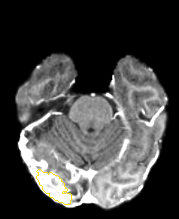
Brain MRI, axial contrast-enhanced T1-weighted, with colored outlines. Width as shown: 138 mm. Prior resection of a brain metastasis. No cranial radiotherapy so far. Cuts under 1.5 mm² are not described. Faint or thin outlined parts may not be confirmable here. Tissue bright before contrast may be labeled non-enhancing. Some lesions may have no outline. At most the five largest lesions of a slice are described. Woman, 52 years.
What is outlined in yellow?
A resection cavity of 36 × 16 mm lies near the tentorium on the right.